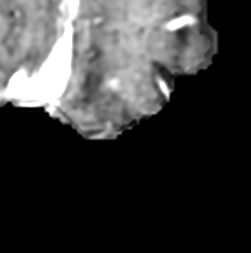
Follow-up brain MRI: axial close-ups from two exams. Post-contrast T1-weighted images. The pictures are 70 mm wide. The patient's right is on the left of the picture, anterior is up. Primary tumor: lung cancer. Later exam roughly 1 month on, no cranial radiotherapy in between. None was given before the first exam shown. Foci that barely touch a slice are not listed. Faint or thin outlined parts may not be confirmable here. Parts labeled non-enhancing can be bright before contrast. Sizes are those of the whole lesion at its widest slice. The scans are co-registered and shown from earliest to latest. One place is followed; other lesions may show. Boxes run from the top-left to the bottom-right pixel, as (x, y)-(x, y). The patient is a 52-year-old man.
First exam: 3 mm, 0.003 mL, box (109, 79)-(117, 87).
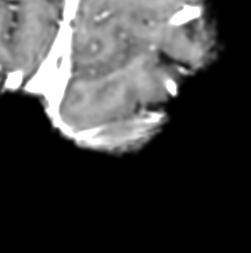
Second exam: no lesion outlined at this place.
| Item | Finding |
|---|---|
| Lesion | metastasis in the left parietal lobe |
| Second exam | is no longer outlined (previously 3 mm) |